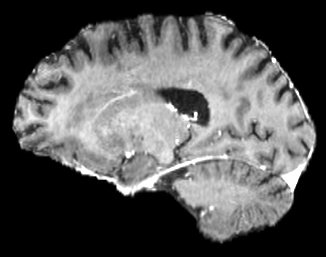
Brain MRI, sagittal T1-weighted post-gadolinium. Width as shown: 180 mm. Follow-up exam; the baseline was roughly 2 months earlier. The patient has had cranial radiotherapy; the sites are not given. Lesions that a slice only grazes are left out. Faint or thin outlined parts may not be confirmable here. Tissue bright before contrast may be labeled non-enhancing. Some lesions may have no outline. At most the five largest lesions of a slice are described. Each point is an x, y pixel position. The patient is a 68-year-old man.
Findings: A metastasis, 4 mm, lies in the left frontoparietal region. Position: (190, 81).
Impression: Enhancing metastasis in the left frontoparietal region.